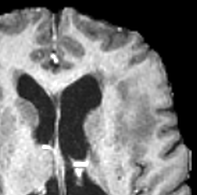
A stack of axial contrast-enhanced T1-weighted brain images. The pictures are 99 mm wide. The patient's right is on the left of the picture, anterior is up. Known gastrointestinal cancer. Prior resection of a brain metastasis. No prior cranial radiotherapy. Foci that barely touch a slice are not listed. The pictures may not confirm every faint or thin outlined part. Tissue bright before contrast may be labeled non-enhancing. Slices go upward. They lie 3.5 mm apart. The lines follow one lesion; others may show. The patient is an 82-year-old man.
Slice 1: the lesion has no outline here.
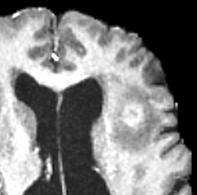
Slice 2: 12 × 10 mm.
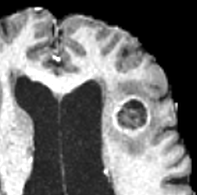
Slice 3: 22 × 20 mm, with a non-enhancing core.
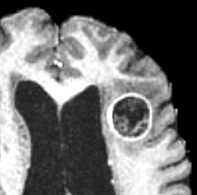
Slice 4: 26 × 24 mm, with a non-enhancing core.
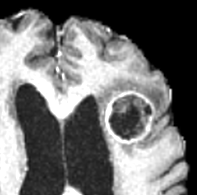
Slice 5: 28 × 26 mm, with a non-enhancing core.
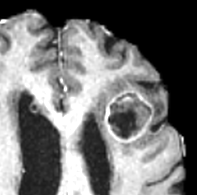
Slice 6: 28 × 26 mm, with a non-enhancing core.
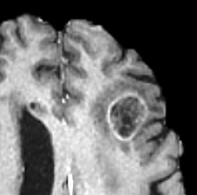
Slice 7: 26 × 21 mm, with a non-enhancing core.
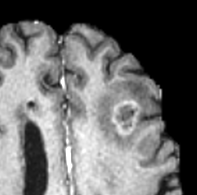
Slice 8: 21 × 16 mm, with a non-enhancing core.
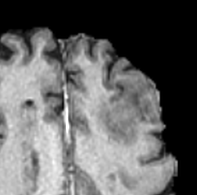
Slice 9: the lesion has no outline here.
{"lesion": "ring-enhancing lesion in the left frontal lobe", "size": "28 × 26 mm axial, 26 mm high, 8.8 mL", "non-enhancing core": "57%"}